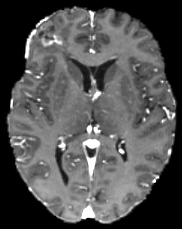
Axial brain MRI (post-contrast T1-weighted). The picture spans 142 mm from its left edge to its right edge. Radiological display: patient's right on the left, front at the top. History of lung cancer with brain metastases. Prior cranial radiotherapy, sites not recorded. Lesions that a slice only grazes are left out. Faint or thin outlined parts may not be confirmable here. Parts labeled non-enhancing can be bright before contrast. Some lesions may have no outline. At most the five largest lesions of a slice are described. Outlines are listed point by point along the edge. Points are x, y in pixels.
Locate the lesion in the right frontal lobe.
Outline (52, 34) (57, 34) (58, 36) (60, 36) (64, 40) (64, 45) (58, 45) (56, 43) (54, 43) (50, 46) (47, 46) (46, 48) (42, 45) (41, 39) (44, 39) (47, 42) (50, 41) (54, 38).
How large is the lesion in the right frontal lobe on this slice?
About 18 mm long and up to 6 mm thick.